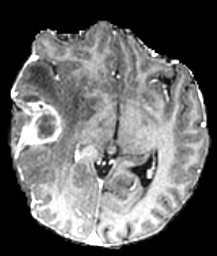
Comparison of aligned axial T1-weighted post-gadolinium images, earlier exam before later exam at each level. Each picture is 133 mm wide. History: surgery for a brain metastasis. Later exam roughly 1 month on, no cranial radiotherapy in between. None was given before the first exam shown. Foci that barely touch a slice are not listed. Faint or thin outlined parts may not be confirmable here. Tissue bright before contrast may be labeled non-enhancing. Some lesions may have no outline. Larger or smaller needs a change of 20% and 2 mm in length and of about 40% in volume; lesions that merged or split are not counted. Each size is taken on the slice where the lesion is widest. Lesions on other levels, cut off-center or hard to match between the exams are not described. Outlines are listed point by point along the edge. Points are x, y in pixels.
Level 1, earlier: lesion in the right cerebral hemisphere, 12 mm, outline 88,145 92,145 95,149 98,149 98,153 95,153 92,156 80,156 83,149.
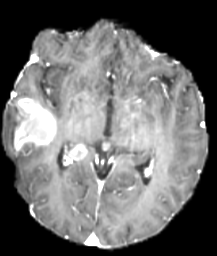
Level 1, later: the lesion in the right cerebral hemisphere is larger: 16 mm, previously 12 mm (volume 0.46 to 0.94 mL), outline 78,144 84,145 88,149 88,156 81,161 66,160 69,150.
Among the lesions described: one larger.